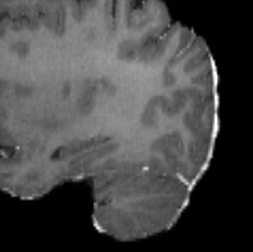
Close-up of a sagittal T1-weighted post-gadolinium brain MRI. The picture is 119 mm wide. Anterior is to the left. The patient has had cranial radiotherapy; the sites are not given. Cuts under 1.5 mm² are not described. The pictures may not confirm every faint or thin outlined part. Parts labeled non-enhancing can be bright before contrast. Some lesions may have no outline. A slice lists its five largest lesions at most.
A plaque-like enhancing deposit on the right measures 79 mm from end to end in two parts.